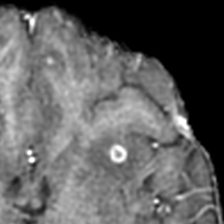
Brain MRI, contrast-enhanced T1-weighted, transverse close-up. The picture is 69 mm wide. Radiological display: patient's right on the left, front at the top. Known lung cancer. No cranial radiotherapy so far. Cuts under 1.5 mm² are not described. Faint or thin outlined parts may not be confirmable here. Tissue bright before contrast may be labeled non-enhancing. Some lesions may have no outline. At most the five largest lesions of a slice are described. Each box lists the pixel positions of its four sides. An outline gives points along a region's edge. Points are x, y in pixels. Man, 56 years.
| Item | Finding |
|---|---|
| Lesion 1 | enhancing metastasis in the paramedian frontal region, 2 mm; box left=47, top=59, right=52, bottom=63 |
| Lesion 2 | enhancing metastasis in the left subinsular region, 7 × 7 mm; outline (116, 144) (131, 152) (120, 167) (109, 161) (107, 154) (109, 146) |